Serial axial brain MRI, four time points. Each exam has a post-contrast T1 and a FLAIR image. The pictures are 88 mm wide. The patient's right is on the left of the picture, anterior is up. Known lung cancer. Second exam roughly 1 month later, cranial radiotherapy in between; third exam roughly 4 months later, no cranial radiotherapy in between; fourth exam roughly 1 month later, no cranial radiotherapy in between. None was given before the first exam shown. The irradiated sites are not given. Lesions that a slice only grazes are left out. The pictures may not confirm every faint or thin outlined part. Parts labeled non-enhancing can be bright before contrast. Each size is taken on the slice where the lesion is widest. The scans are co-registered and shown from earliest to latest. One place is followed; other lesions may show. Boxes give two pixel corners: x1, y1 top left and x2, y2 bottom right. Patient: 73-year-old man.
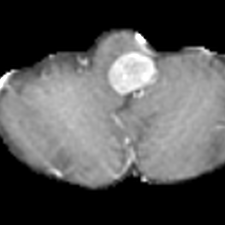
First exam: 21 × 16 mm, 3.8 mL, box x1=108 y1=51 x2=158 y2=96.
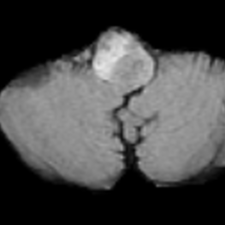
First exam, FLAIR: edema 23 × 16 mm at this level, 4.9 mL in all.
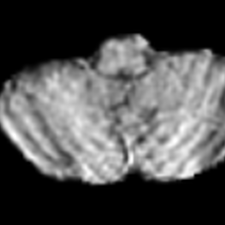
Second exam: no lesion outlined at this place.
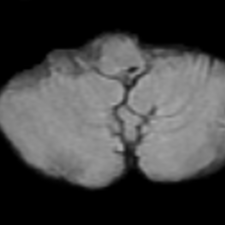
Second exam, FLAIR image.
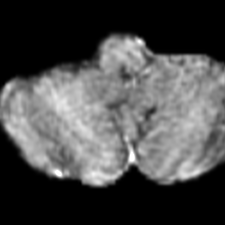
Third exam: no lesion outlined at this place.
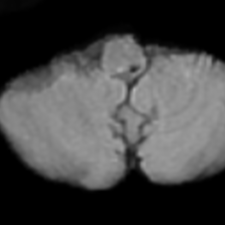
Third exam, FLAIR image.
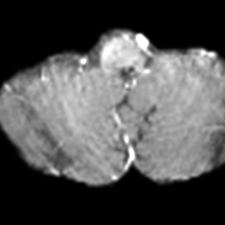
Fourth exam: no lesion outlined at this place.
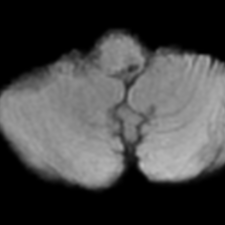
Fourth exam, FLAIR image.
- The images follow a lesion in the posterior fossa, near the midline.
- On the second exam, it is not outlined any more (21 mm before).
- On the third exam, it still has no outline.
- On the fourth exam, it still has no outline.